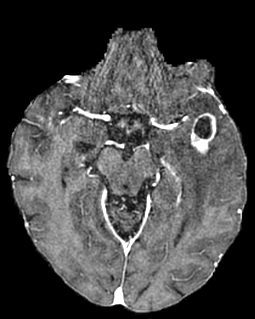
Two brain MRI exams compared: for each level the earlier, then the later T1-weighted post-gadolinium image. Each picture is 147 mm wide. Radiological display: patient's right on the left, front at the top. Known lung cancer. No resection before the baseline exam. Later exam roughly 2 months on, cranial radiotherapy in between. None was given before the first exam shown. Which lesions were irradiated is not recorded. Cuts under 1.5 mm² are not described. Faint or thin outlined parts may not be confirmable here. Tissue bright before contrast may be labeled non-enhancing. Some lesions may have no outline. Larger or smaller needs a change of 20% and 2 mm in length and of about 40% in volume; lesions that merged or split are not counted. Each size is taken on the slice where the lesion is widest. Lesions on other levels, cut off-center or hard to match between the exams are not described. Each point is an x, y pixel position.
Level 1, earlier: lesion in the left cerebral hemisphere, 31 mm, (204, 127).
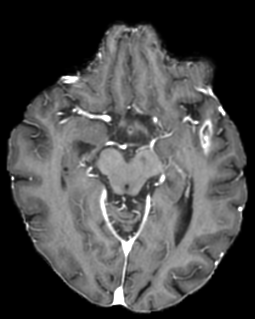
Level 1, later: the lesion in the left cerebral hemisphere is smaller: 21 mm, previously 31 mm (volume 9.3 to 2.3 mL), (206, 132).
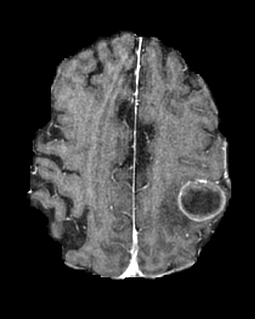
Level 2, earlier: lesion in the left frontoparietal region, 30 mm, (199, 200).
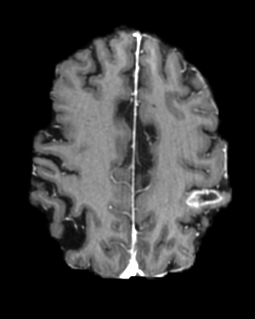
Level 2, later: the lesion in the left frontoparietal region is smaller: 23 mm, previously 30 mm (volume 9.3 to 2.2 mL), (198, 199).
Findings: Among the lesions described: two smaller.
Impression: Smaller lesions.